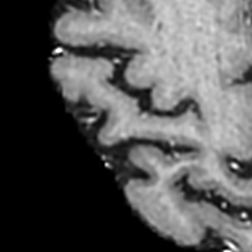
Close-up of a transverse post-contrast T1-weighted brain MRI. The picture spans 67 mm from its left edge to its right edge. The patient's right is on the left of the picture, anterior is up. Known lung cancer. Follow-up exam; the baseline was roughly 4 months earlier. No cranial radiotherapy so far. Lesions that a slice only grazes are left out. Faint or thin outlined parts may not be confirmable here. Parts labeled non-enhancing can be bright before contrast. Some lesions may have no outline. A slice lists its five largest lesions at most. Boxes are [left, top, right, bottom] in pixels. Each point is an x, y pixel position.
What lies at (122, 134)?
In the right parietal lobe there is an enhancing lesion, 2 mm.
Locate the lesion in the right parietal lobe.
Box [119, 131, 126, 137].
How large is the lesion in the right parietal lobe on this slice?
About 2 mm.